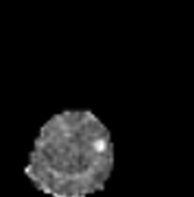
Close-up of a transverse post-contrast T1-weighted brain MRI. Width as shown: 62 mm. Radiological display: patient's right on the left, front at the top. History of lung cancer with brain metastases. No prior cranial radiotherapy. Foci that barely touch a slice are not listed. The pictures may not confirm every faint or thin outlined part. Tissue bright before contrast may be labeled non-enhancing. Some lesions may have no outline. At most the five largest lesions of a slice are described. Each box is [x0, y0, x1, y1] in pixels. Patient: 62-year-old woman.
Findings: There is an enhancing nodule in the right temporal lobe, measuring 5 mm. Location in the picture: box [93, 140, 108, 152].
Impression: Metastasis in the right temporal lobe.